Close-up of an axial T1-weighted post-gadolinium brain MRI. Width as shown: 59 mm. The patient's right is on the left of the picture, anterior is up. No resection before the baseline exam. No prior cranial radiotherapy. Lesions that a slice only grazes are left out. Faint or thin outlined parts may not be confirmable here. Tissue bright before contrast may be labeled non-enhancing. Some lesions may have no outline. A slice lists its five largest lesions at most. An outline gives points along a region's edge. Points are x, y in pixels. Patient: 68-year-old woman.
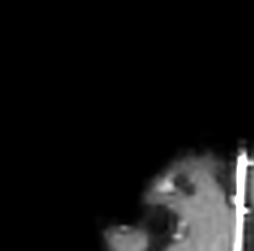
An enhancing lesion, 6 × 4 mm, lies in the right frontal region. In the picture: outline 167,173 175,175 175,192 156,192 159,179.